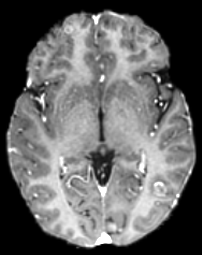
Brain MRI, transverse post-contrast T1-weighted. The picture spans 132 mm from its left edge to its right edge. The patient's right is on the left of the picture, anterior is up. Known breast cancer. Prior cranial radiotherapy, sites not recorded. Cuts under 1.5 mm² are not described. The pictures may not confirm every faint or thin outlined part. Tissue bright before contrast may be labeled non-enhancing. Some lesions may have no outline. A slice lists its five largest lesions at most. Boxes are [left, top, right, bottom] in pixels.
{"lesions on this slice": 3, "lesion 1": "enhancing metastasis in the right frontal lobe, 8 × 6 mm; box [62, 25, 73, 33]", "lesion 2": "enhancing metastasis in the left occipital lobe, 6 × 5 mm; box [108, 223, 116, 231]", "lesion 3": "metastatic lesion in the left cerebral hemisphere, 11 × 9 mm, small non-enhancing parts; box [153, 182, 167, 197]"}